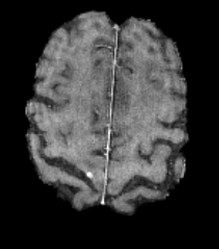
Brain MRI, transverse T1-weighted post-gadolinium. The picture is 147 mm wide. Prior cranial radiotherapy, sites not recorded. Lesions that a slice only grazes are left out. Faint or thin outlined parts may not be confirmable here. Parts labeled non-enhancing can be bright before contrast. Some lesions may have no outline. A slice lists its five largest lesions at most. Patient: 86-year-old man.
An enhancing metastasis, 7 × 5 mm, lies in the right frontoparietal region.